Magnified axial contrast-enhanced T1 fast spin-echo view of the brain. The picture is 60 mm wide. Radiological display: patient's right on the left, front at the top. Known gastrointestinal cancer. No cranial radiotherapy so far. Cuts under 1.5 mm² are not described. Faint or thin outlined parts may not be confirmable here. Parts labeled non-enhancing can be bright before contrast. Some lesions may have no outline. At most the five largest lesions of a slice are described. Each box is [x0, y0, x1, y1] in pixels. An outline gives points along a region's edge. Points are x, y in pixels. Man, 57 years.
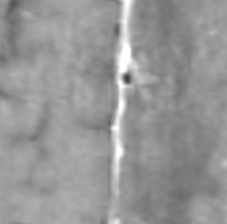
Postoperative cavity in the left cerebral hemisphere, 12 × 6 mm. Position: box [121, 66, 146, 111]. Enhancing tissue at the cavity margin near the midline measures 14 mm long and up to 4 mm thick. Its enhancement is faint at this level. Location in the picture: outline 142,67 148,69 148,81 154,86 154,98 141,114 128,119 127,107 137,101 137,90 146,82 137,74.